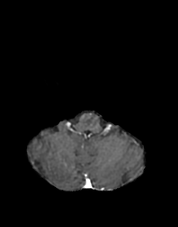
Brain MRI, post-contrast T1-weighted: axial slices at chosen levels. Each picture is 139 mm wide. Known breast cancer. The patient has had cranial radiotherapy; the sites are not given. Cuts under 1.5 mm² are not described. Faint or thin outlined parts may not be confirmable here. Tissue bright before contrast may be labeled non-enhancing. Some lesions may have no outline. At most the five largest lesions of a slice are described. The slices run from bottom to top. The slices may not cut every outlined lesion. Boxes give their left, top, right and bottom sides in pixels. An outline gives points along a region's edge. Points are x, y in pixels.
Slice 1: No metastasis recorded here.
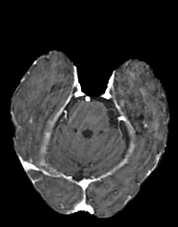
Slice 2: No metastasis recorded here.
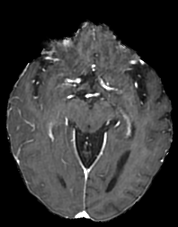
Slice 3: No metastasis is outlined at this level.
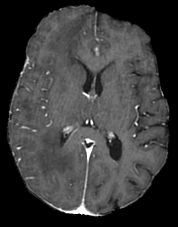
Slice 4: No lesion marked on this slice.
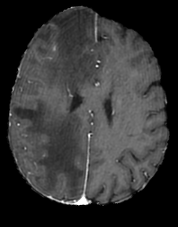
Slice 5: Faint lesion in the right frontal lobe, 8 × 3 mm, outline (53, 45) (56, 45) (54, 55) (50, 51).
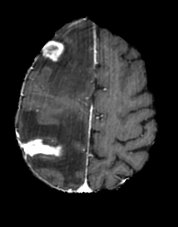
Slice 6: Enhancing lesion in the right parietal lobe, 31 × 16 mm; enhancing metastasis in the right frontal lobe, 18 × 18 mm.
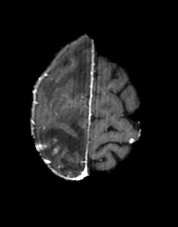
Slice 7: Enhancing lesion in the right parietal lobe, 16 × 8 mm in two parts; enhancing lesion in the left frontoparietal region, 6 × 4 mm.
Findings: Three metastases are outlined on this exam, with a total volume of 9.9 mL. The largest by volume lies in the right parietal lobe and measures 31 × 16 mm.
Impression: Multiple brain metastases.